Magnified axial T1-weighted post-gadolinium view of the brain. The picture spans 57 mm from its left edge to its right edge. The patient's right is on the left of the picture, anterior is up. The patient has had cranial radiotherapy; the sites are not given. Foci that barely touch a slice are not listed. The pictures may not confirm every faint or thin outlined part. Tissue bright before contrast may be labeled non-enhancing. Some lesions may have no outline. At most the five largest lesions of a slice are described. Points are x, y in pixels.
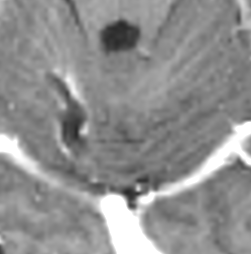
- A resection cavity of 22 × 10 mm lies in the right posterior fossa. Position: (71, 115).